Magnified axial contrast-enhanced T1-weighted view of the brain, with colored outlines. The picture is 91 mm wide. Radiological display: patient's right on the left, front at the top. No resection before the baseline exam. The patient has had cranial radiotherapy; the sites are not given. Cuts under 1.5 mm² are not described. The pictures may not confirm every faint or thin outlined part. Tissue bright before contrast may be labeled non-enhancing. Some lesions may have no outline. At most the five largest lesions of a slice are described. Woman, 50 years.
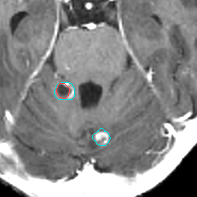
Cyan: tumor; red: non-enhancing core.
A centrally non-enhancing metastasis in the right posterior fossa measures 10 × 9 mm. A rim of enhancement surrounds a non-enhancing core. An enhancing nodule in the left medial cerebellum measures 8 × 8 mm.